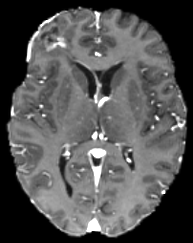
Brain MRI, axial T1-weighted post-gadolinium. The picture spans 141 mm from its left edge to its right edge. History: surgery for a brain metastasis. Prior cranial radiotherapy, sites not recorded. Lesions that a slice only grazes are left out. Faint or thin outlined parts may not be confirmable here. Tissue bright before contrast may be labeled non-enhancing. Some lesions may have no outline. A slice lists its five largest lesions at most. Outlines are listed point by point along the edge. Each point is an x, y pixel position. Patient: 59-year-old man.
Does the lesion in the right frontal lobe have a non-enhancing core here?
No non-enhancing core is outlined in it.
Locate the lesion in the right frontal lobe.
Outline 58,36 64,36 67,39 68,48 60,48 59,46 58,46 52,51 46,52 46,46 49,46 56,42.